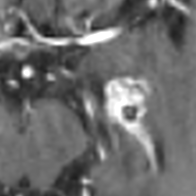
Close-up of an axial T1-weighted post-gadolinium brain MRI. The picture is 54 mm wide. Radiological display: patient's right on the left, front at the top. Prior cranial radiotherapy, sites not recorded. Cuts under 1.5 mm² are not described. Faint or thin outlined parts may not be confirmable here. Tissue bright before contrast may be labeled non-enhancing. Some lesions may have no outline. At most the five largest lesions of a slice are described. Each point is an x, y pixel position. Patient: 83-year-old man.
Findings: In the left cerebral hemisphere there is a metastatic lesion, 17 × 15 mm. It is partly non-enhancing. Location in the picture: (125, 99).
Impression: Metastasis in the left cerebral hemisphere.